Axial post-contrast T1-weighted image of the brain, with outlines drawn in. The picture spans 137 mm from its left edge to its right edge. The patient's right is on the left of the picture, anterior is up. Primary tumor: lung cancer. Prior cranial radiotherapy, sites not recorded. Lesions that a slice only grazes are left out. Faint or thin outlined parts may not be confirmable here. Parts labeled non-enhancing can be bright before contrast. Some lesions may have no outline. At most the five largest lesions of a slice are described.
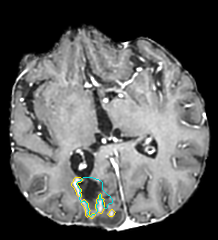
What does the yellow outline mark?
Enhancing tissue at the cavity margin, 28 × 15 mm in three parts, lies in the right parietal lobe. Enhancing tissue at the cavity margin, 3 mm, lies in the right parieto-occipital region. There is enhancing tissue at the cavity margin in the right parieto-occipital region, measuring 5 mm.
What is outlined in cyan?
There is a surgical cavity in the right parieto-occipital region, 25 × 22 mm on this slice.